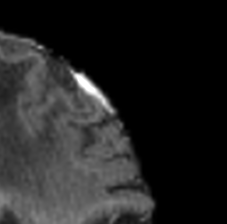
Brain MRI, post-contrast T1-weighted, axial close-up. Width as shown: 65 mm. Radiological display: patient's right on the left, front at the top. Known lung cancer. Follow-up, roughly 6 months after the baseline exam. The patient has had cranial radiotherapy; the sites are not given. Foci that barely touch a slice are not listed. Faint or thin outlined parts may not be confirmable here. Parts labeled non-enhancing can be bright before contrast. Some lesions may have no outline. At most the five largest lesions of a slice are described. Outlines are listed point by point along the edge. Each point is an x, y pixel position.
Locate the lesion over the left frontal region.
Outline 74,73 84,73 88,80 93,81 103,92 105,102 116,112 107,113 93,98 81,95 80,85 73,79.
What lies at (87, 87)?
A plaque-like enhancing deposit, 16 mm long and up to 5 mm thick, lies over the left frontal region.
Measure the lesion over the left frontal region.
About 16 mm long and up to 5 mm thick.